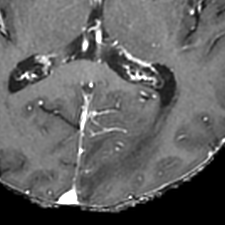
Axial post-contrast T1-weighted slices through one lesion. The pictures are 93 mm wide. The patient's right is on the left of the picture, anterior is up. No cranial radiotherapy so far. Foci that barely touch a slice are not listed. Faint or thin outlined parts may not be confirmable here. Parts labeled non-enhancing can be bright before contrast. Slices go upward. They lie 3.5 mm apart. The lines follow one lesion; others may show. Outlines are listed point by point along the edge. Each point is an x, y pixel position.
Slice 1: the lesion has no outline here.
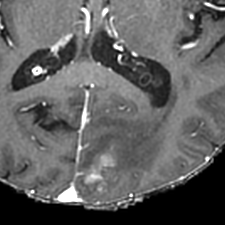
Slice 2: 18 × 11 mm, outline 107,151 115,153 118,165 103,173 104,188 98,192 95,185 86,185 84,177 94,157.
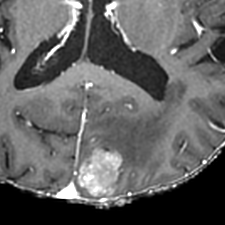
Slice 3: 23 × 17 mm, outline 95,146 112,146 123,157 114,193 105,197 91,197 77,183 80,165.
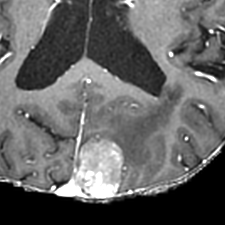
Slice 4: 26 × 23 mm, outline 97,137 109,137 124,150 119,193 106,201 82,193 74,179 81,146.
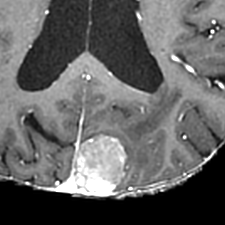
Slice 5: 27 × 24 mm, outline 99,133 119,138 129,154 125,179 112,198 79,190 73,177 76,147.
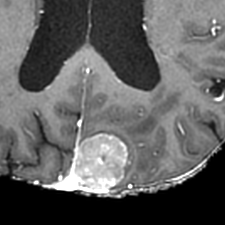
Slice 6: 27 × 24 mm, outline 95,133 113,133 129,147 126,178 109,195 82,190 71,178 74,149.
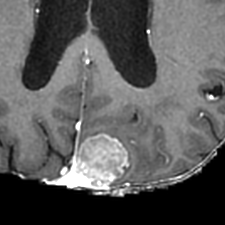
Slice 7: 24 × 24 mm, outline 94,134 119,138 128,149 128,167 106,190 89,188 74,172 81,141.
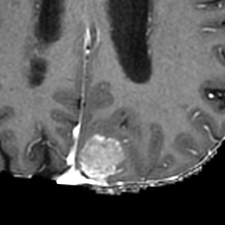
Slice 8: 23 × 21 mm, outline 94,134 118,138 126,150 118,174 109,180 107,187 87,180 79,170 79,150 86,138.
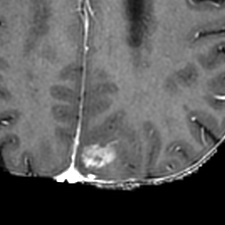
Slice 9: 14 × 11 mm, outline 94,143 100,146 110,143 116,153 115,161 104,168 86,168 82,152.
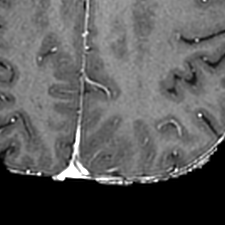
Slice 10: the lesion has no outline here.
Findings: The images show an enhancing mass in the left parieto-occipital region. It measures 27 × 24 mm in the axial plane and 28 mm in total height, with a volume of 9.0 mL.